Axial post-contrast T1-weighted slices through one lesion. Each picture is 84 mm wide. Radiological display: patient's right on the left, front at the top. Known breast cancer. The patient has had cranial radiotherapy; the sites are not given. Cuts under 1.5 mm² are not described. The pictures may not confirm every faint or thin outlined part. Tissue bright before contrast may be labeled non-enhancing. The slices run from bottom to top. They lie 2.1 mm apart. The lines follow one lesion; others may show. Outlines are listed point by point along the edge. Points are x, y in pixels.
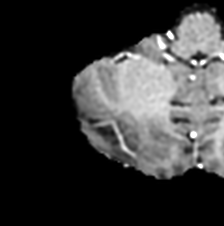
Slice 1: the lesion has no outline here.
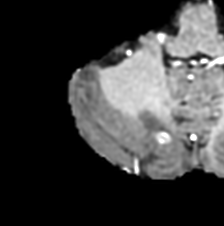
Slice 2: 9 × 5 mm, outline (153, 131) (164, 131) (171, 134) (172, 142) (159, 144) (151, 136) (150, 133).
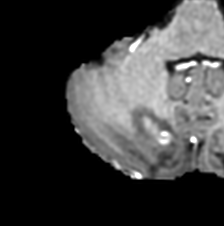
Slice 3: 15 × 7 mm, outline (146, 116) (163, 129) (172, 133) (172, 144) (170, 146) (160, 146) (153, 141) (140, 122).
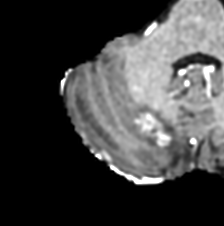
Slice 4: 17 × 10 mm, outline (141, 112) (151, 112) (163, 124) (167, 133) (172, 137) (172, 142) (162, 148) (147, 137) (133, 123) (133, 118).
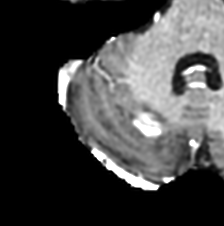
Slice 5: 15 × 9 mm, outline (139, 112) (149, 112) (163, 124) (167, 139) (165, 143) (158, 139) (146, 138) (140, 134) (133, 125) (133, 119).
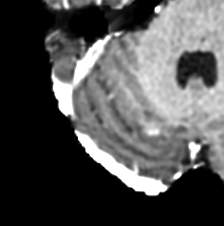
Slice 6: 10 × 6 mm, outline (140, 117) (156, 121) (159, 124) (159, 136) (149, 137) (145, 135) (136, 121).
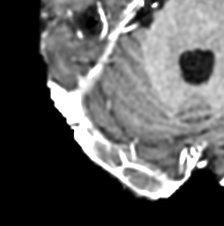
Slice 7: the lesion has no outline here.
The images show a metastatic lesion in the right cerebellar hemisphere. Overall size: 17 × 10 mm axially, 11 mm craniocaudally; volume 0.64 mL.